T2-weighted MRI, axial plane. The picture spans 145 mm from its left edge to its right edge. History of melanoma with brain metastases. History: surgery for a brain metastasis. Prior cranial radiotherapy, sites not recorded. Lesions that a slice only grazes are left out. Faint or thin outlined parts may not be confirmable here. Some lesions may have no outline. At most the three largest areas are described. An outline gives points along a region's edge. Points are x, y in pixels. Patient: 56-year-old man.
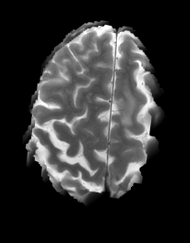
Findings: An area of bright signal 35 × 15 mm across, edema or treatment change, touches no outlined lesion on this slice. Extent of the bright signal: outline (123, 79) (128, 80) (128, 83) (130, 85) (130, 91) (136, 101) (133, 112) (130, 116) (131, 119) (130, 125) (124, 125) (120, 122) (120, 117) (122, 115) (122, 107) (126, 100) (126, 97) (122, 93) (122, 87) (124, 85) (122, 81).